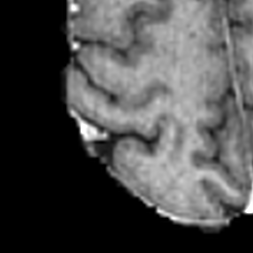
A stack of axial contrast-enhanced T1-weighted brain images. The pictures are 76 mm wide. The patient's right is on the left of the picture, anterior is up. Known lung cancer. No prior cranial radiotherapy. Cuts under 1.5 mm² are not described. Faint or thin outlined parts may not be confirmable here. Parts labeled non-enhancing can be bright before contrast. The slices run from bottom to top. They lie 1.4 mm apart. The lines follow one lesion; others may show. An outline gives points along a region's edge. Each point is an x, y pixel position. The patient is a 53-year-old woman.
Slice 1: the lesion has no outline here.
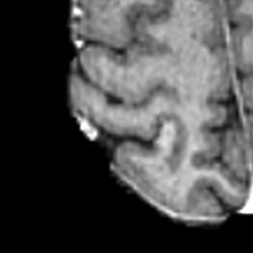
Slice 2: 9 × 6 mm, outline (167, 119) (173, 121) (177, 135) (165, 151) (157, 147) (157, 137).
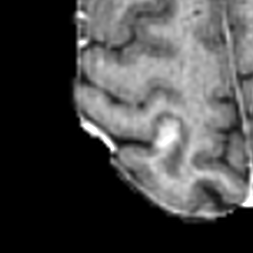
Slice 3: 12 × 7 mm, outline (167, 120) (180, 121) (180, 140) (175, 143) (173, 150) (167, 152) (166, 157) (160, 157) (157, 147) (159, 128).
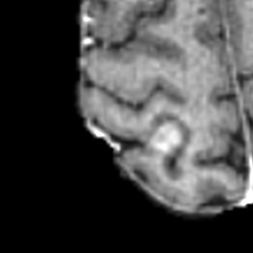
Slice 4: 10 × 8 mm, outline (167, 124) (176, 126) (180, 132) (180, 143) (166, 155) (152, 146) (152, 138) (160, 127).
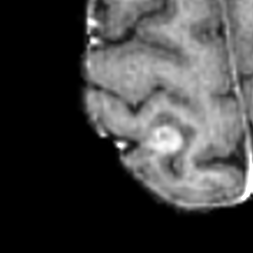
Slice 5: 10 × 9 mm, outline (158, 127) (172, 127) (180, 132) (183, 142) (174, 155) (161, 155) (150, 147) (150, 137).
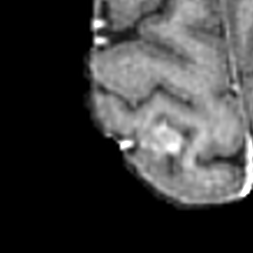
Slice 6: 11 × 9 mm, outline (163, 124) (182, 136) (179, 155) (158, 155) (153, 150) (152, 129).
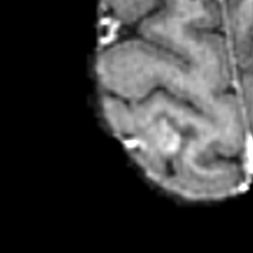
Slice 7: 11 × 8 mm, outline (160, 120) (166, 121) (172, 132) (180, 135) (180, 149) (174, 155) (165, 155) (157, 147).
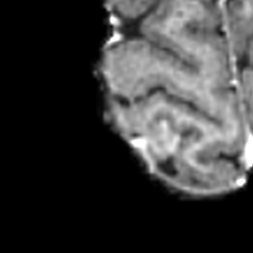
Slice 8: 16 × 15 mm, outline (160, 120) (166, 121) (170, 133) (180, 135) (180, 143) (176, 145) (176, 153) (166, 157) (157, 157) (148, 148) (146, 153) (157, 160) (157, 170) (151, 171) (141, 153) (130, 148) (129, 142) (137, 136) (158, 133).
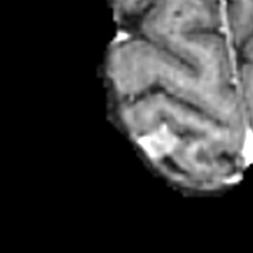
Slice 9: 13 × 11 mm, outline (162, 124) (171, 134) (180, 137) (180, 143) (176, 145) (172, 155) (153, 160) (146, 157) (136, 137) (157, 131).
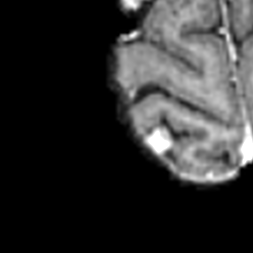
Slice 10: 10 × 8 mm, outline (155, 131) (166, 132) (173, 141) (173, 147) (167, 150) (163, 157) (153, 157) (143, 142) (144, 136) (150, 136).
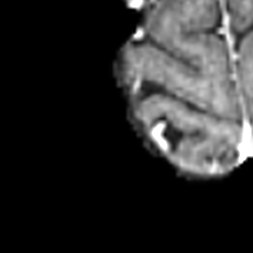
Slice 11: the lesion has no outline here.
Findings: There is a metastatic lesion in the right parietal lobe. Overall size: 16 × 15 mm axially, 13 mm craniocaudally; volume 0.74 mL.